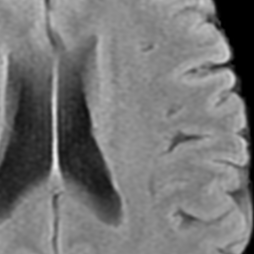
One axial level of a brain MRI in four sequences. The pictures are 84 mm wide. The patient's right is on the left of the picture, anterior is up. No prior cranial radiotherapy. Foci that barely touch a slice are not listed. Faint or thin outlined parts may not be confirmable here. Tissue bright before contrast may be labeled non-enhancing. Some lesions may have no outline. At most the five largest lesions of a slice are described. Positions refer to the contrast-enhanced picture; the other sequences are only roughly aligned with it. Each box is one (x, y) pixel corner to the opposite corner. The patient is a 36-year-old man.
FLAIR image.
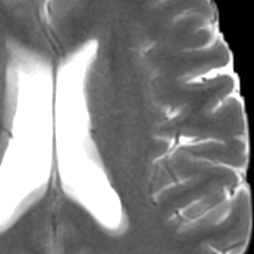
T2-weighted image.
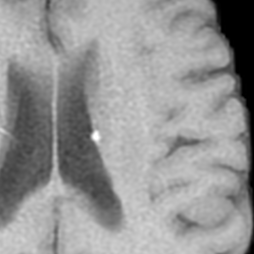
Pre-contrast T1-weighted image.
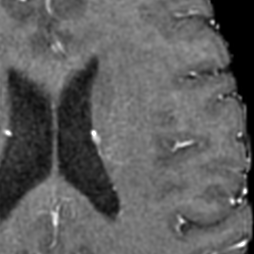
Post-contrast T1-weighted image.
A lesion in the left cerebral hemisphere measures 5 mm. It has a part labeled non-enhancing. No surrounding edema is seen on this slice. In the picture: box (91, 130) to (101, 144).